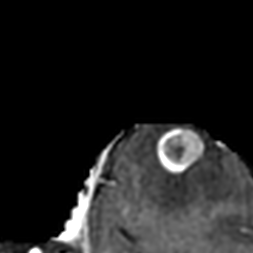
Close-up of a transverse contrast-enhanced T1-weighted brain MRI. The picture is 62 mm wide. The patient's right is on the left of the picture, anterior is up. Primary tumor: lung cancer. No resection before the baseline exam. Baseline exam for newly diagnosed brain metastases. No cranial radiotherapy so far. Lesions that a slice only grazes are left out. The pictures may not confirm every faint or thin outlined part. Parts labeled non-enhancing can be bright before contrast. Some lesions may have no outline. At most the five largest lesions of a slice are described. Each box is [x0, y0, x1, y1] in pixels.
An enhancing lesion, 13 × 12 mm, lies in the left temporal lobe. It has a non-enhancing center. In the picture: box [158, 127, 206, 175].